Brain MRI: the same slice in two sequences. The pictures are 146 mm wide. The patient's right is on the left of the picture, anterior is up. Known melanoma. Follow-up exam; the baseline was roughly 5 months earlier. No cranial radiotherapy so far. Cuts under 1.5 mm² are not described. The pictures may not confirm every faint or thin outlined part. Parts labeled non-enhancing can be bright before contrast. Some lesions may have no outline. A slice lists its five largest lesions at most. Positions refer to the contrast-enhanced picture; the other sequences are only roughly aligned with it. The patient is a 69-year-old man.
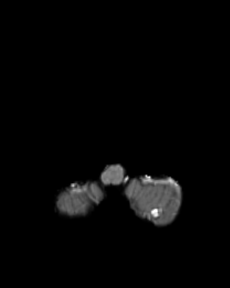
T1-weighted post-gadolinium image.
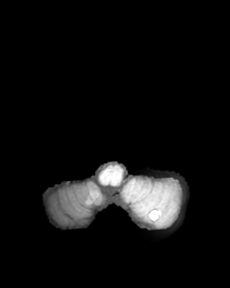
Pre-contrast T1-weighted image.
There is a metastasis in the left cerebellar hemisphere, measuring 11 × 8 mm. It has a part labeled non-enhancing.